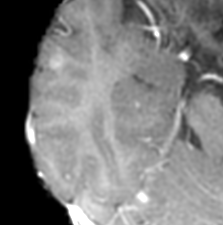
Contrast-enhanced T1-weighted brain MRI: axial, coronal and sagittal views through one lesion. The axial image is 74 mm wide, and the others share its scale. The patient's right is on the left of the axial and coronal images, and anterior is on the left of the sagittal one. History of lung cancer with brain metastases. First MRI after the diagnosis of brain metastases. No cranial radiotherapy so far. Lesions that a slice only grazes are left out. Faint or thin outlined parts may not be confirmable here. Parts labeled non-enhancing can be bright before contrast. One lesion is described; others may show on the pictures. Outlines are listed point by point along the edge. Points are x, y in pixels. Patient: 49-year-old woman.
Axial: 6 × 5 mm, outline 55,52 62,56 61,69 50,68 50,58.
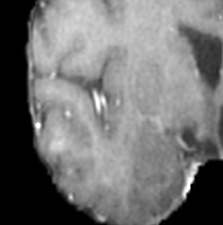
Coronal: 8 × 5 mm, outline 54,136 64,136 67,139 59,155 50,154 50,142.
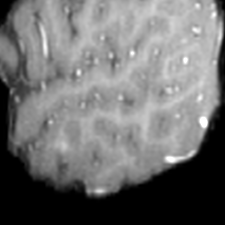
Sagittal: 7 × 6 mm, faint, outline 58,136 67,137 70,150 65,155 61,155 57,149 52,148.
The images show an enhancing nodule in the right temporal lobe. It measures 6 × 5 mm in the axial plane and 6 mm in total height, with a volume of 0.08 mL.